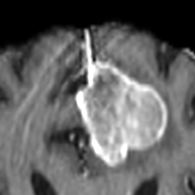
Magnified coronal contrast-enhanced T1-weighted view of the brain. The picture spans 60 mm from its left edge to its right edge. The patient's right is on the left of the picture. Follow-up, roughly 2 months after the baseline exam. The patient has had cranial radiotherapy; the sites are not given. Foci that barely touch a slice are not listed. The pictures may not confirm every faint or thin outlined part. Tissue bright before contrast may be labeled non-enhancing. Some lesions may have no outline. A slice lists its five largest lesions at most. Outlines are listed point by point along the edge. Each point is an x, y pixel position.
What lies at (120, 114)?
A metastatic lesion in the left frontal lobe measures 33 × 28 mm. It has a part labeled non-enhancing.
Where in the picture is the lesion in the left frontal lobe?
Outline 97,60 152,83 170,108 163,142 132,152 120,168 90,150 74,103.